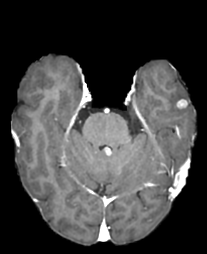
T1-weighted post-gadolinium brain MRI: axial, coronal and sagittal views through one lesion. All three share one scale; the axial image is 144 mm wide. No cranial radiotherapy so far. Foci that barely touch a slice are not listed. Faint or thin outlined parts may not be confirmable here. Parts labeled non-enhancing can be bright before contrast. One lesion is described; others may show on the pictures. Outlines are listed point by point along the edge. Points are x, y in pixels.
Axial: 10 × 8 mm, outline 181,98 186,99 189,104 185,109 179,110 176,107 176,102.
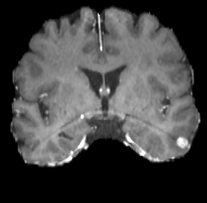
Coronal: 10 × 9 mm, outline 178,136 187,138 189,142 188,147 185,149 180,149 179,147 176,146 176,139.
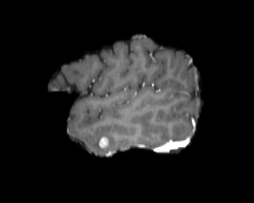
Sagittal: 9 × 8 mm, outline 101,137 108,137 109,139 110,146 107,147 106,149 101,149 98,145.
{"lesion": "enhancing lesion in the left temporal lobe", "size": "10 × 8 mm axial, 9 mm high, 0.31 mL"}